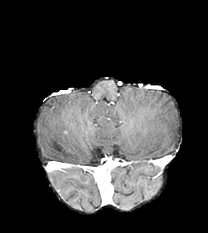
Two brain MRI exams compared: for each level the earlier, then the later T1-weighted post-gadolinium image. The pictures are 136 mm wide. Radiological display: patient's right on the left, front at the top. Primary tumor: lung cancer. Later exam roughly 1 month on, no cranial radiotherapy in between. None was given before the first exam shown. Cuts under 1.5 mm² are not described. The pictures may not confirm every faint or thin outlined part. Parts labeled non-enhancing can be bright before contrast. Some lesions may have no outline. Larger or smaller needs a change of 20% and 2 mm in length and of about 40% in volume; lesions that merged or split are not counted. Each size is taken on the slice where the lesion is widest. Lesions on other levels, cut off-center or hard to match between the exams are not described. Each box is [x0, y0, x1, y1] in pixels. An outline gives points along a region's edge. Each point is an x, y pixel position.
Level 1, earlier: lesion in the right cerebellar hemisphere, 4 mm, faint, box [63, 131, 69, 136].
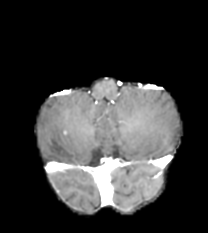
Level 1, later: the lesion in the right cerebellar hemisphere measures 4 mm against 4 mm before (volume 0.03 to 0.04 mL), box [62, 130, 68, 135].
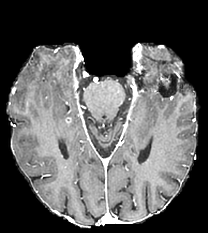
Level 2, earlier: lesion in the right temporal lobe, 6 mm, outline 66,117 72,117 73,121 71,125 67,125 64,121.
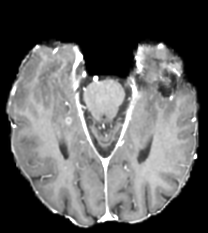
Level 2, later: the lesion in the right temporal lobe measures 6 mm, previously 6 mm (volume 0.06 to 0.10 mL), outline 66,116 71,116 73,119 72,124 70,125 65,124 64,119.
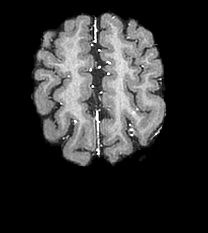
Level 3, earlier: lesion in the left frontal lobe, 6 mm, outline 129,128 136,130 133,137 129,135.
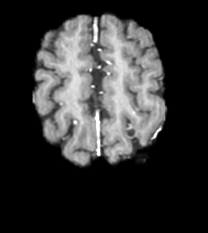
Level 3, later: the lesion in the left frontal lobe has grown from 6 to 9 mm, outline 131,125 136,130 136,136 133,138 126,137 126,127.
Outlined metastases on the whole exam: three earlier, three now. Their volume is 0.36 mL, previously 0.15 mL. Among the lesions described: one larger.